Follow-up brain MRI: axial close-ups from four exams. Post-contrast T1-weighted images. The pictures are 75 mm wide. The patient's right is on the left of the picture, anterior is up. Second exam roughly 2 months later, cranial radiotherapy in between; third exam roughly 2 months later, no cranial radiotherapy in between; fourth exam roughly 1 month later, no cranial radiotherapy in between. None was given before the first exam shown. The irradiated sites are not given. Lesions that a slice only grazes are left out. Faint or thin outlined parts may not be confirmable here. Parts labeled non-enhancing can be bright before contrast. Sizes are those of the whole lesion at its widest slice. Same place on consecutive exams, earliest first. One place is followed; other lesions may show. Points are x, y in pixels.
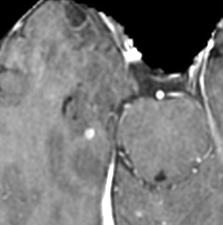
First exam: 6 × 5 mm, 0.07 mL, (89, 134).
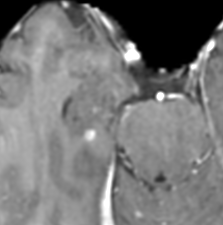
Second exam: 6 × 5 mm, 0.10 mL, (90, 134).
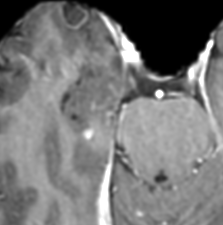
Third exam: 6 × 5 mm, 0.06 mL, (88, 134).
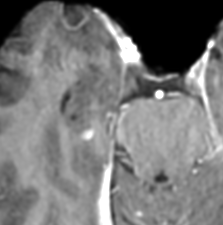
Fourth exam: 6 × 4 mm, 0.05 mL, (88, 135).
- A lesion in the right temporal lobe is followed.
- On the second exam, it measures 6 mm against 6 mm before (volume 0.07 to 0.10 mL).
- On the third exam, it measures 6 mm, previously 6 mm (volume 0.10 to 0.06 mL).
- On the fourth exam, it measures 6 mm against 6 mm before (volume 0.06 to 0.05 mL).